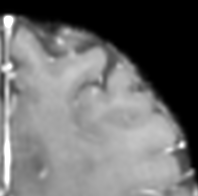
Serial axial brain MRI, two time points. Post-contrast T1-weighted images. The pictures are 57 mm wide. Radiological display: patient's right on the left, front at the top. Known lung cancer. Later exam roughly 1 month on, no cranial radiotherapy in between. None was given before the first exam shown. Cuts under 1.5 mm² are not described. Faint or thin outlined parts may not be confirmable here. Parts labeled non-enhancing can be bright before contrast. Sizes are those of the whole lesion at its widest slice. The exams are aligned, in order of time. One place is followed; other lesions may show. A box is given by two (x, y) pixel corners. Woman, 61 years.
First exam: 3 mm, 0.007 mL, faint, box (92, 87)-(99, 94).
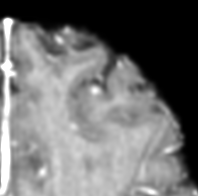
Second exam: 4 mm, 0.02 mL, box (87, 87)-(100, 96).
Findings: The images follow a lesion in the left frontal lobe. On the second exam, it measures 4 mm, previously 3 mm (volume 0.007 to 0.02 mL).